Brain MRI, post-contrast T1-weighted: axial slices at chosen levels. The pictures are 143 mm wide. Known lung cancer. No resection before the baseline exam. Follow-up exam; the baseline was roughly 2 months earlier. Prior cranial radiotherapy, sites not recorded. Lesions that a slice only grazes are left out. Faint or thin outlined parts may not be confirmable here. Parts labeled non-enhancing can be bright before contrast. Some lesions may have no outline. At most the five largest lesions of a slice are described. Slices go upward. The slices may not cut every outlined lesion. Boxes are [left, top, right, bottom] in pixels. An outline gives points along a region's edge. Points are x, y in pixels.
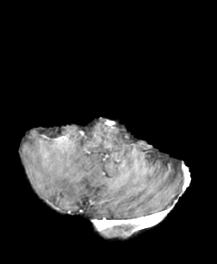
Slice 1: No lesion marked on this slice.
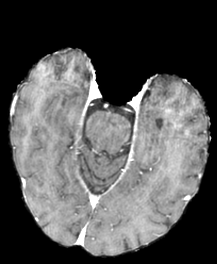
Slice 2: No metastasis recorded here.
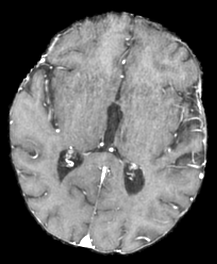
Slice 3: No metastasis recorded here.
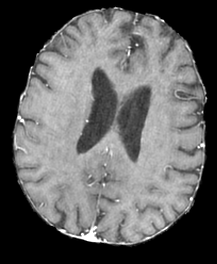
Slice 4: No lesion marked on this slice.
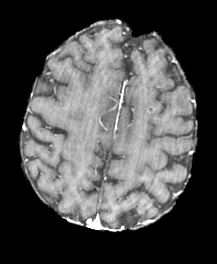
Slice 5: Faint lesion in the left frontal lobe, 8 × 5 mm, outline 149,106 155,106 158,110 148,115 146,109.
- One metastasis of 8 × 5 mm (0.10 mL) lies in the left frontal lobe.